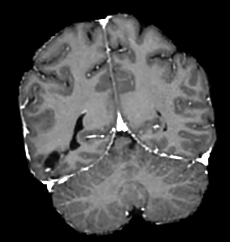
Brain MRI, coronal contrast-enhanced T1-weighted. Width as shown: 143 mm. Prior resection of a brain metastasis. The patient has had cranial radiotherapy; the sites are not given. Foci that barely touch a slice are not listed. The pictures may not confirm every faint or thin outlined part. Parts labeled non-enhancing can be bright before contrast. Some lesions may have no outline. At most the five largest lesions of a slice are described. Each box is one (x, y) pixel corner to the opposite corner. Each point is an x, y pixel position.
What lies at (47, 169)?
Enhancing tissue at the cavity margin, 3 mm, lies in the right temporal lobe.
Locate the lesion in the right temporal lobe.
Box (45, 168) to (50, 172).
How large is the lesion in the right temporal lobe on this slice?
About 3 mm.